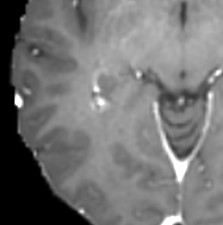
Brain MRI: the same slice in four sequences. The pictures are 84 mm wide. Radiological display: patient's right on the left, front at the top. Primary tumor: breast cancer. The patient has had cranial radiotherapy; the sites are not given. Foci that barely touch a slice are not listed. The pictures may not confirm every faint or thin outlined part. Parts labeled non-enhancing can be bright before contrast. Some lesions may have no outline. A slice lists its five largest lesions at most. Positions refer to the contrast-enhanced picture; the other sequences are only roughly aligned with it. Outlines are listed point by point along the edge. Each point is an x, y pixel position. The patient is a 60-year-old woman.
T1-weighted post-gadolinium image.
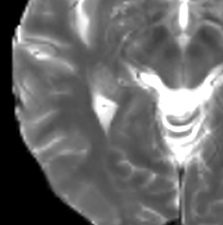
T2-weighted image.
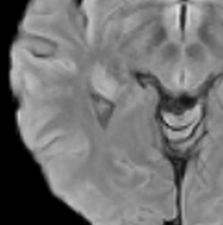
FLAIR image.
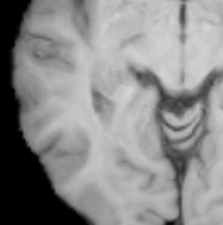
Pre-contrast T1-weighted image.
An enhancing lesion in the right cerebral hemisphere measures 9 × 6 mm in two parts. No surrounding edema is seen on this slice. In the picture: parts at outline (90, 101) (93, 101) (94, 102) (94, 105) (98, 108) (98, 112) (94, 112) (92, 110) (92, 109) (90, 107) (89, 107) (88, 103) and outline (95, 96) (105, 96) (111, 103) (104, 113) (99, 111) (98, 103) (94, 99).